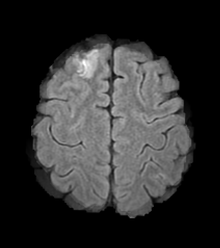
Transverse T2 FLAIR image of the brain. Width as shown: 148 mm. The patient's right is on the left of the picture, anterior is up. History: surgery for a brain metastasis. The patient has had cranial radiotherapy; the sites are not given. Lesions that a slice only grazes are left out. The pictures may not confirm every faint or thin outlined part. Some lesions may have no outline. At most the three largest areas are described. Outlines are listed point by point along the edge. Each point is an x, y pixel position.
- Bright signal of 21 × 17 mm, edema or treatment change, lies around the site of surgery in the right frontal lobe. Extent of the bright signal: outline 92,50 99,51 96,70 91,78 81,77 77,72 78,68 74,64 74,59 78,58 82,61 85,59 87,57 87,54.